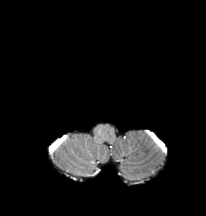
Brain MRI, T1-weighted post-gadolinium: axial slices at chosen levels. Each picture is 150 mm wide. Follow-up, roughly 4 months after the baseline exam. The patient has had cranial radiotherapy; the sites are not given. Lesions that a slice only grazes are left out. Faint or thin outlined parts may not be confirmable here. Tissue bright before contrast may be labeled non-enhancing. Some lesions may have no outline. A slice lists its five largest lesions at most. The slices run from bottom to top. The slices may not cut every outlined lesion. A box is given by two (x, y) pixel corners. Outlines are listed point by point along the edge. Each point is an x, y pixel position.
Slice 1: Enhancing metastasis in the right medial cerebellum, 5 mm, box (90, 160)-(96, 164).
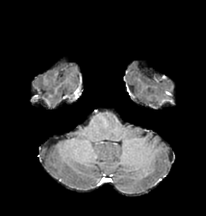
Slice 2: Enhancing nodule in the right medial cerebellum, 4 mm, box (95, 178)-(100, 183).
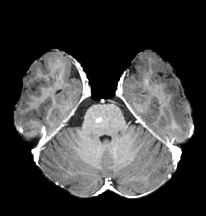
Slice 3: Enhancing lesion in the brainstem, 7 × 5 mm, box (94, 116)-(103, 123).
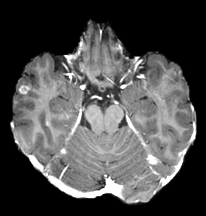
Slice 4: Enhancing nodule in the right temporal lobe, 9 × 7 mm, box (18, 85)-(30, 94); enhancing nodule in the right temporal lobe, 4 mm, box (45, 121)-(48, 126).
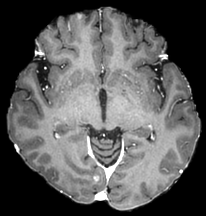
Slice 5: Metastasis in the right frontal lobe, 4 mm, box (78, 14)-(82, 19); enhancing metastasis near the tentorium on the right, 5 × 5 mm, box (93, 175)-(99, 181).
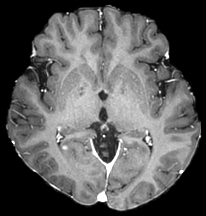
Slice 6: Enhancing nodule in the right cerebral hemisphere, 5 mm, box (62, 145)-(68, 150).
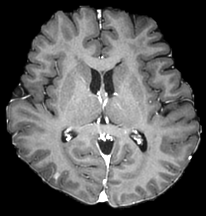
Slice 7: Enhancing metastasis in the right parieto-occipital region, 6 × 5 mm, box (54, 173)-(61, 180).
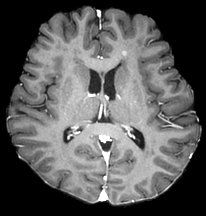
Slice 8: Enhancing metastasis in the left frontal lobe, 4 mm, box (122, 51)-(127, 56).
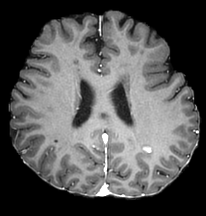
Slice 9: Metastatic lesion in the right cerebral hemisphere, 6 × 2 mm, outline (93, 145) (99, 147) (99, 150) (97, 150) (97, 148) (96, 147) (92, 147); metastatic lesion in the left parietal lobe, 8 × 7 mm, box (142, 146)-(152, 155).
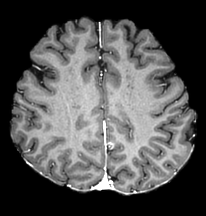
Slice 10: Metastasis in the paramedian parietal region, 7 × 6 mm, box (108, 142)-(115, 150).
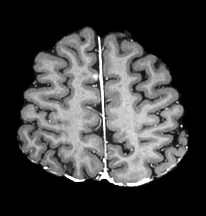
Slice 11: Enhancing metastasis in the paramedian frontal region, 5 × 4 mm, box (92, 74)-(97, 80).
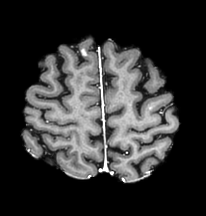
Slice 12: Enhancing lesion in the right frontal lobe, 6 × 4 mm, box (81, 49)-(87, 56); enhancing metastasis in the left frontal lobe, 5 × 3 mm in two parts, parts at box (149, 107)-(152, 110) and box (153, 105)-(155, 107).
Outlined metastases on these slices: 16. The largest by volume, 8 × 7 mm, is in the left parietal lobe.